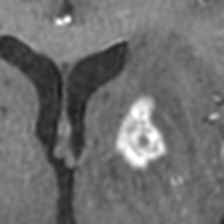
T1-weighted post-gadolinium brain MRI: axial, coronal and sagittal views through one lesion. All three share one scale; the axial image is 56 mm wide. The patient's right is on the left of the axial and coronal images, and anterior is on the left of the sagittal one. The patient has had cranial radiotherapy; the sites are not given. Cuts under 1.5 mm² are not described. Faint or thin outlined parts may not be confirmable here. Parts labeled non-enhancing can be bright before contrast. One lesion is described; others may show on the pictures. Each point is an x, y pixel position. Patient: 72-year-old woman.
Axial: 19 × 14 mm, (139, 142).
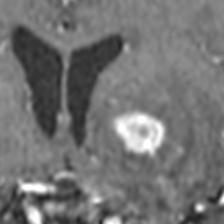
Coronal: 15 × 12 mm, (142, 133).
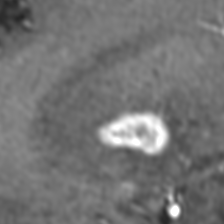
Sagittal: 20 × 12 mm, (144, 130).
- There is an enhancing lesion in the left deep gray matter.
- Overall size: 19 × 14 mm axially, 13 mm craniocaudally; volume 1.2 mL.